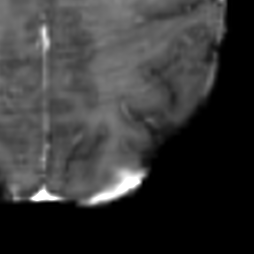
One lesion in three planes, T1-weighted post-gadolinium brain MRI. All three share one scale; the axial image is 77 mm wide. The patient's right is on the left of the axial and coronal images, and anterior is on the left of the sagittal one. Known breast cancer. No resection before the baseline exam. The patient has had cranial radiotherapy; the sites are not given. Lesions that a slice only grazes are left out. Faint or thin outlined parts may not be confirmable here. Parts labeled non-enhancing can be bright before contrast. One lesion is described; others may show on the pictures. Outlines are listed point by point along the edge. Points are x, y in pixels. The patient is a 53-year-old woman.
Axial: 21 mm long and up to 7 mm thick, outline 116,167 144,170 142,183 125,191 121,197 101,200 98,204 85,204 84,200 91,191 99,190 112,181 112,171.
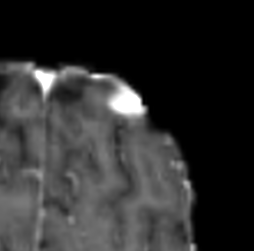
Coronal: 14 × 11 mm, outline 113,82 127,82 144,101 145,112 141,117 131,122 126,117 114,115 107,108 105,99.
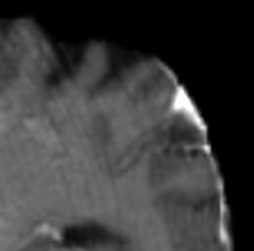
Sagittal: 18 mm long and up to 7 mm thick, outline 175,83 188,90 188,95 197,106 198,113 204,117 206,133 193,128 186,117 168,114 170,94 174,92.
There is a thin, surface-based enhancing metastasis over the left parieto-occipital region. It extends over 21 mm in the axial plane and 15 mm in height; volume 0.91 mL.